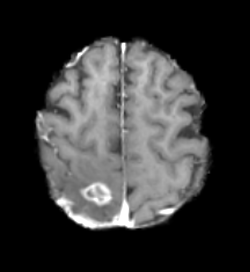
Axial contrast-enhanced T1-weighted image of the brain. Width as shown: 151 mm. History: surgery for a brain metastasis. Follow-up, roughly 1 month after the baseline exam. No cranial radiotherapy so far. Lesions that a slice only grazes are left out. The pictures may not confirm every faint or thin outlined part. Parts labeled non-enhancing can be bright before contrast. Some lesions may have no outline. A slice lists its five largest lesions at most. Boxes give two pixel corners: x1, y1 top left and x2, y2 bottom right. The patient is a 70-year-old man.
Postoperative cavity in the right frontoparietal region, 14 × 9 mm. Position: box x1=87 y1=186 x2=108 y2=202. Enhancement along the surgical cavity in the right frontoparietal region measures 21 mm long and up to 5 mm thick. Location in the picture: box x1=79 y1=182 x2=113 y2=206.